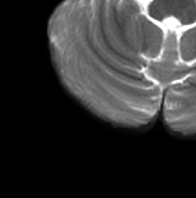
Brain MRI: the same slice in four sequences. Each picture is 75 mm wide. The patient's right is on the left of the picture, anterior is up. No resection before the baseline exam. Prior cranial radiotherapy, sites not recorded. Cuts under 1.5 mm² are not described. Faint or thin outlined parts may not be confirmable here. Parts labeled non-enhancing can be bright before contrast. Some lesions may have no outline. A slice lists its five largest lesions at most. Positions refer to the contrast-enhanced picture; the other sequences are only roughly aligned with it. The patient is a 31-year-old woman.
T2-weighted image.
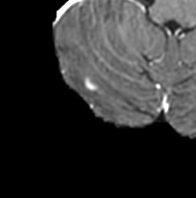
T1-weighted post-gadolinium image.
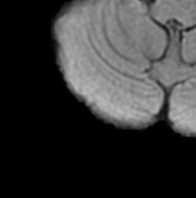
T2 FLAIR image.
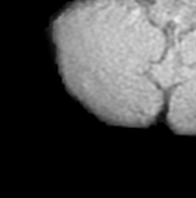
Unenhanced T1-weighted image.
- There is an enhancing metastasis in the right cerebellar hemisphere, measuring 6 × 4 mm.